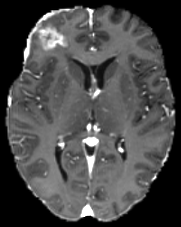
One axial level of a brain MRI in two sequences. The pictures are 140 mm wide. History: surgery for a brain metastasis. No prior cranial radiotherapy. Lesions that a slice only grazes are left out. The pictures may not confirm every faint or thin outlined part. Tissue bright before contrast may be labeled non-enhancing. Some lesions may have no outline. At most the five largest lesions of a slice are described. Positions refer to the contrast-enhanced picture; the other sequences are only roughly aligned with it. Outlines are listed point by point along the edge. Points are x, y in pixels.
T1-weighted post-gadolinium image.
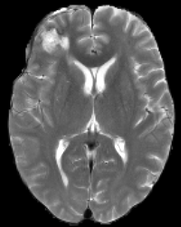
T2-weighted image.
Postoperative cavity in the right frontal lobe, 17 × 14 mm. T2/FLAIR-bright signal of 26 × 18 mm, edema or treatment change, borders it. Position: outline (48, 30) (57, 31) (59, 39) (52, 48) (46, 49) (42, 46) (42, 32). In the right frontal lobe there is enhancing tissue at the cavity margin, 27 × 20 mm in two parts. It touches the same patch of bright signal. In the picture: parts at outline (48, 25) (57, 28) (57, 31) (54, 30) (44, 31) (42, 33) (42, 43) (40, 43) (39, 38) (37, 37) (37, 28) (44, 28) (47, 27) and outline (58, 32) (62, 34) (64, 34) (64, 35) (66, 36) (67, 46) (60, 46) (59, 45) (58, 45) (57, 46) (57, 48) (49, 50) (48, 52) (43, 50) (42, 49) (42, 46) (47, 49) (49, 49) (55, 44) (55, 42) (56, 42) (59, 38) (59, 34).